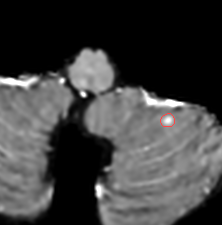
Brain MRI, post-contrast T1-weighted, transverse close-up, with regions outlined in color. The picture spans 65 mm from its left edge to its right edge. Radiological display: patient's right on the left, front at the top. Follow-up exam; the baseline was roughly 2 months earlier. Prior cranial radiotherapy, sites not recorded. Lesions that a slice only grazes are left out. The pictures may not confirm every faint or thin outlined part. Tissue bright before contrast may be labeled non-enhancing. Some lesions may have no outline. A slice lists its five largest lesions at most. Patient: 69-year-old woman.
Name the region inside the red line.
There is an enhancing metastasis in the left cerebellar hemisphere, measuring 4 mm.